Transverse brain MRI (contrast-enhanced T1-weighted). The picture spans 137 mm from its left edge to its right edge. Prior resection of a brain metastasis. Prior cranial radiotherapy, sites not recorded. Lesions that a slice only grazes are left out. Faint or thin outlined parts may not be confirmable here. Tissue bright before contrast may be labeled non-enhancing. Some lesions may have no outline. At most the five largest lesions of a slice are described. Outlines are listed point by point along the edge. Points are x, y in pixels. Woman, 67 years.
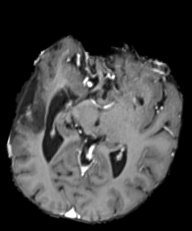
{"cavity": "in the right temporal lobe, 35 × 18 mm; outline (40, 84) (42, 84) (43, 91) (40, 95) (40, 96) (44, 102) (46, 103) (45, 108) (46, 110) (44, 115) (44, 119) (46, 121) (45, 127) (42, 131) (40, 133) (35, 133) (29, 126) (27, 126) (25, 124) (21, 124) (20, 120) (24, 116) (27, 116) (32, 121) (33, 119) (31, 115) (34, 105) (38, 102) (36, 100) (36, 96) (40, 91) (41, 88)"}